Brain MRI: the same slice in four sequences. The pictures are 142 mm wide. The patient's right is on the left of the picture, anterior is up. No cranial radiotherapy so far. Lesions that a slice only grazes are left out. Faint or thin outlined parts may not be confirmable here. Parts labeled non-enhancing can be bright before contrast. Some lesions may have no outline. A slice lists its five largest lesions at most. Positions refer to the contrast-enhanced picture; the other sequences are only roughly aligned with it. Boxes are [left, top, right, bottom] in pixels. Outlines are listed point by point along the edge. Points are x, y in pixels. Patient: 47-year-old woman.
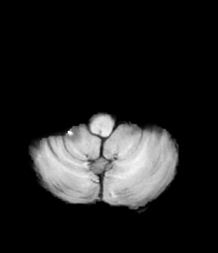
Unenhanced T1-weighted image.
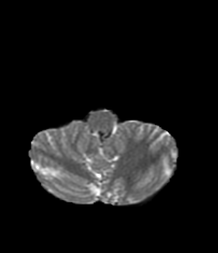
T2-weighted image.
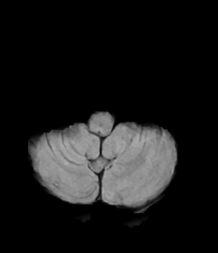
FLAIR image.
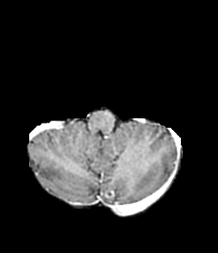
Contrast-enhanced T1-weighted image.
- Two metastases lie at this level.
- In the right cerebellar hemisphere there is a metastasis, 3 mm. In the picture: box [56, 138, 58, 142].
- A metastasis in the cerebellum near the midline measures 8 × 6 mm. It has a non-enhancing center. Location in the picture: outline 107,190 115,191 115,197 112,199 105,198 104,193.